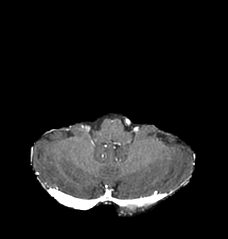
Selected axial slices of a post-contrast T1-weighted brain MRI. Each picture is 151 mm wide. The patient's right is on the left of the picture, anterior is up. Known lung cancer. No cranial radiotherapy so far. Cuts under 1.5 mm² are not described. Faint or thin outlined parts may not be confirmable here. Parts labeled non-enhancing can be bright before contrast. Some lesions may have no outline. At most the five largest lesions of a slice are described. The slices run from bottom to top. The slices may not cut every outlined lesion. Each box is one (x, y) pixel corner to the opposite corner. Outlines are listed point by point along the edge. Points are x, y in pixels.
Slice 1: No lesion marked on this slice.
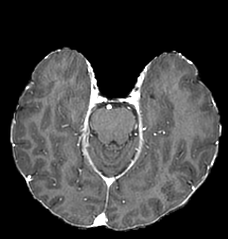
Slice 2: No metastasis is outlined at this level.
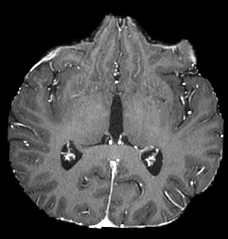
Slice 3: No metastasis recorded here.
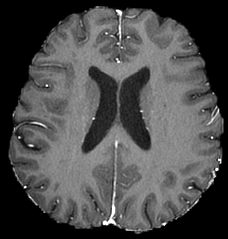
Slice 4: No metastasis recorded here.
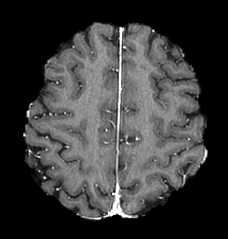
Slice 5: No metastasis recorded here.
- The exam has no outlined metastasis.